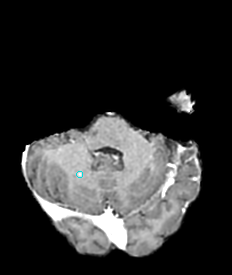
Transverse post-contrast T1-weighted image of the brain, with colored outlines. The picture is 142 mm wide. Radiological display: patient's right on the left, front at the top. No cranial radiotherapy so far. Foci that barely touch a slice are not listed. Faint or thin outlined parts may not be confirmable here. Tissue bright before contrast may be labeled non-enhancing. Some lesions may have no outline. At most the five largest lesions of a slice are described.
Cyan: tumor.
{"lesion 1": "enhancing metastasis in the right cerebellar hemisphere, 4 mm"}